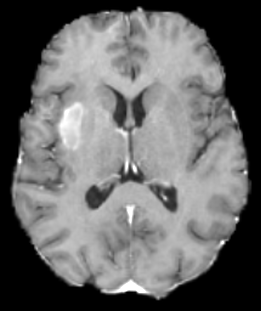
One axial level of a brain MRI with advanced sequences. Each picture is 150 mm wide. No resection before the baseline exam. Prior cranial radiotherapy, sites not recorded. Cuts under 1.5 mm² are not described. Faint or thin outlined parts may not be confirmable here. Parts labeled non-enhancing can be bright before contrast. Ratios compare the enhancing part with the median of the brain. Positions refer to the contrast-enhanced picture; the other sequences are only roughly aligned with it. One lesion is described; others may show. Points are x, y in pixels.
Contrast-enhanced T1-weighted image.
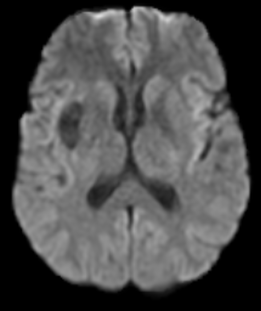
Diffusion-weighted image.
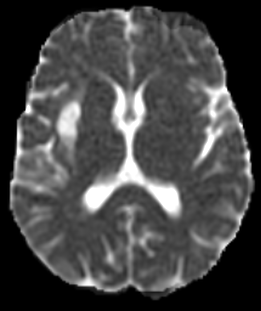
ADC map.
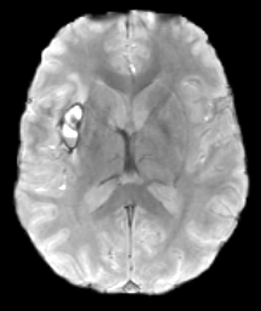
Susceptibility-weighted image.
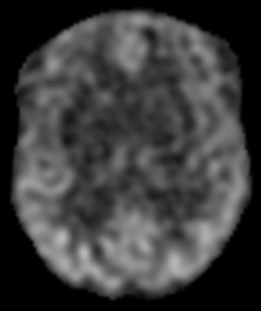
Arterial spin labeling perfusion image.
A metastatic lesion, 29 × 15 mm, lies in the right cerebral hemisphere. It has a part labeled non-enhancing. In the picture: (70, 126).